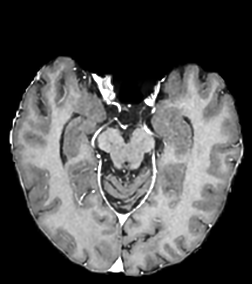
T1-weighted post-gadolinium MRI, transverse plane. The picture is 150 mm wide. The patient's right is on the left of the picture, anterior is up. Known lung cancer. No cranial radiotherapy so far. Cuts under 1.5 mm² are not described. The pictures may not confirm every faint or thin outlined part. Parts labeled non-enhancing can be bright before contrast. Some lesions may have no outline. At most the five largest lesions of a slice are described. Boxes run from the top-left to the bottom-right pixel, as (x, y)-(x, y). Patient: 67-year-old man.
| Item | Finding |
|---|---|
| Lesion 1 | enhancing metastasis in the right temporal lobe, 3 mm; box (56, 71)-(60, 75) |